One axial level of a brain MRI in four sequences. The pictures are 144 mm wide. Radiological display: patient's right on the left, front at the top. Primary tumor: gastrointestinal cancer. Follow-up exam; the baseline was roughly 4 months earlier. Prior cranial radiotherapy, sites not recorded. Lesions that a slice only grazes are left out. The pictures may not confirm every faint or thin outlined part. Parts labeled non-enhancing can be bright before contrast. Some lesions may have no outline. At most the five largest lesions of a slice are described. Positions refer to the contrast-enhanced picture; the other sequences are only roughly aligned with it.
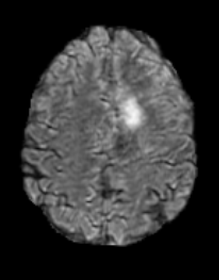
FLAIR image.
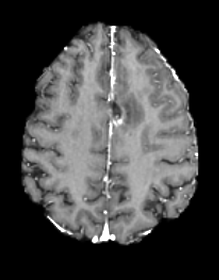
Contrast-enhanced T1-weighted image.
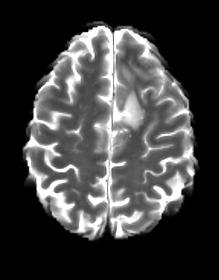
T2-weighted image.
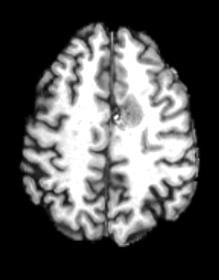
Unenhanced T1-weighted image.
A resection cavity of 13 × 6 mm lies in the paramedian frontal region. T2/FLAIR-bright signal of 25 × 18 mm, edema or treatment change, borders it. In the left cerebral hemisphere there is enhancing tissue at the cavity margin, 14 mm long and up to 5 mm thick. The bright signal around the cavity reaches it.